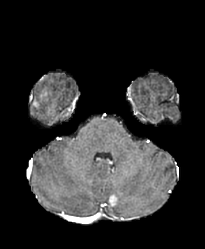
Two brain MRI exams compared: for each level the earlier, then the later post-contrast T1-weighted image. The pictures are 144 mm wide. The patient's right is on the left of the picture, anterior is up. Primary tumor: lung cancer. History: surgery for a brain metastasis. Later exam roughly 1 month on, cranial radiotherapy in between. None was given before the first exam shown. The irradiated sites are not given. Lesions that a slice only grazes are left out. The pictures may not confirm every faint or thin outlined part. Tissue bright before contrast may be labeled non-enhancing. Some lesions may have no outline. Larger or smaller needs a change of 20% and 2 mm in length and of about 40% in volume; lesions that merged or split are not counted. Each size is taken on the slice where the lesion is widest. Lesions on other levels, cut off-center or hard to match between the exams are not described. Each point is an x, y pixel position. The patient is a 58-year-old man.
Level 1, earlier: lesion in the left medial cerebellum, 9 mm, (113, 198).
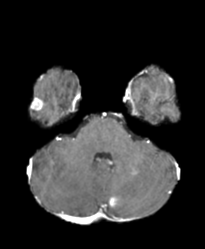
Level 1, later: the lesion in the right temporal lobe is new, measuring 11 mm, (37, 105); the lesion in the left medial cerebellum is about the same size (9 and 9 mm), (113, 201).
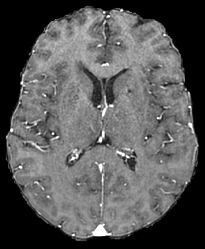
Level 2, earlier: no lesion outlined.
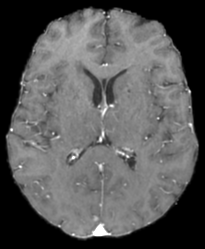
Level 2, later: the lesion in the paramedian occipital region is new, measuring 5 mm, (95, 219).
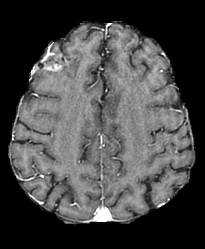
Level 3, earlier: enhancement along the surgical cavity in the right frontal lobe, 22 mm, (50, 67).
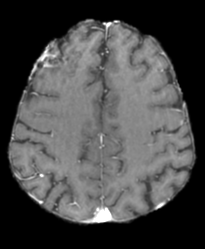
Level 3, later: the enhancing tissue at the cavity margin in the right frontal lobe measures 20 mm against 22 mm before (volume 1.9 to 1.1 mL), (46, 64).
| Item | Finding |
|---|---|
| Changes | one stable, two new |